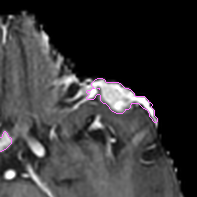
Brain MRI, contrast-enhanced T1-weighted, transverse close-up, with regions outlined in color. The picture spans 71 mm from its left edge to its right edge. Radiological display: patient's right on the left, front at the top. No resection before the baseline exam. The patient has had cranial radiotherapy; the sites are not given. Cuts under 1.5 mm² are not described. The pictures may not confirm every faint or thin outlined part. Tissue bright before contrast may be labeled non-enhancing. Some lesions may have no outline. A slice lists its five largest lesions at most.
Magenta: tumor.
Over the right frontotemporal region there is a sheet-like enhancing lesion, 7 × 4 mm in the part shown. There is a thin, surface-based enhancing metastasis over the left frontotemporal region, measuring 27 mm long and up to 9 mm thick.